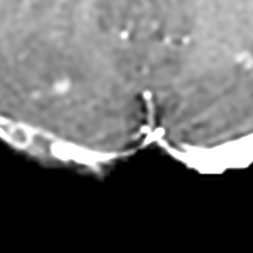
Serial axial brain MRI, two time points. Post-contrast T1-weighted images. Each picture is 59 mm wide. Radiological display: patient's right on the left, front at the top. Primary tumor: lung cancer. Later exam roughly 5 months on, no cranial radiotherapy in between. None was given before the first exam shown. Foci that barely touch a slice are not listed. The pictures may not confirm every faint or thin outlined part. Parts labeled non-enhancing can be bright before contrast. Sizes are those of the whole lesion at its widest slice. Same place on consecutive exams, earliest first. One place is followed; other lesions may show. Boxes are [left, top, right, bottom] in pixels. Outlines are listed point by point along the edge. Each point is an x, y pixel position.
First exam: 6 × 5 mm, 0.04 mL, outline 65,76 72,81 68,94 50,95 53,82.
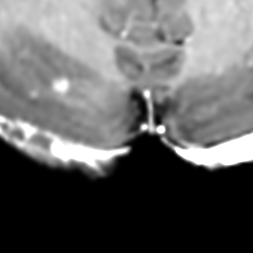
Second exam: 5 mm, 0.04 mL, box [53, 77, 71, 94].
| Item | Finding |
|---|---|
| Lesion | lesion in the right cerebellar hemisphere |
| Second exam | is about the same size (6 and 5 mm) |